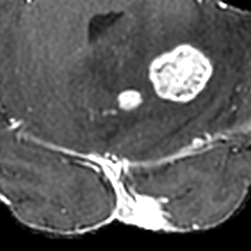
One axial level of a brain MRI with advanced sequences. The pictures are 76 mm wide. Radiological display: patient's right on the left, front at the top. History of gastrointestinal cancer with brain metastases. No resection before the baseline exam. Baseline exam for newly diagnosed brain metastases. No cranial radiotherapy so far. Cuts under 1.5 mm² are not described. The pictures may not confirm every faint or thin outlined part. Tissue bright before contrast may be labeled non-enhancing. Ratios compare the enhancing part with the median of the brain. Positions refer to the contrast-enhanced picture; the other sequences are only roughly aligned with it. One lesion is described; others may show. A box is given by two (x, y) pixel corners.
Post-contrast T1-weighted image.
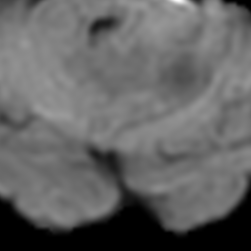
Diffusion-weighted image.
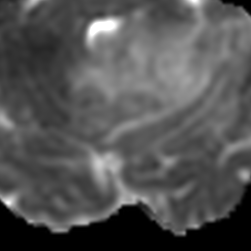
ADC map.
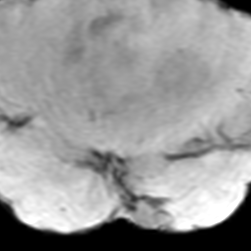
Susceptibility-weighted image.
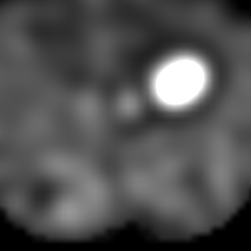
ASL perfusion image.
{"lesion": "enhancing metastasis in the left cerebellar hemisphere, 21 × 18 mm; box (146, 43)-(213, 103)", "ADC": "ratio 1.7", "susceptibility": "no marked signal loss", "perfusion": "ratio 3.5"}